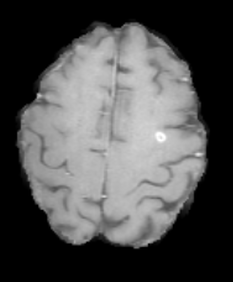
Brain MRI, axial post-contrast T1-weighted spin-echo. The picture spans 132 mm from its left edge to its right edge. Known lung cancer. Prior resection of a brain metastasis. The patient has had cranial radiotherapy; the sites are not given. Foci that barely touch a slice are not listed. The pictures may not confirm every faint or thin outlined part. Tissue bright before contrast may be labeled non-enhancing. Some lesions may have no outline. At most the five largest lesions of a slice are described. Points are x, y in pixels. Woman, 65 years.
{"lesion 1": "metastasis in the left frontal lobe, 8 × 6 mm; (159, 136)"}